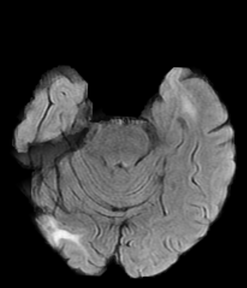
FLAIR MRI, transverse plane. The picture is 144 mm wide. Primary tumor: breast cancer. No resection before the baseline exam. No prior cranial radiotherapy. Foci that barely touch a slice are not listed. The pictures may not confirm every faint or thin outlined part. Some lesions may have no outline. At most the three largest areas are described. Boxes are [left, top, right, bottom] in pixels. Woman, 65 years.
Edema of 30 × 14 mm surrounds a 5 mm lesion near the tentorium on the right. Extent of the bright signal: box [44, 216, 85, 251]. An area of bright signal 14 × 7 mm across, in keeping with edema, touches no outlined lesion on this slice. Extent of the bright signal: box [183, 97, 196, 118].